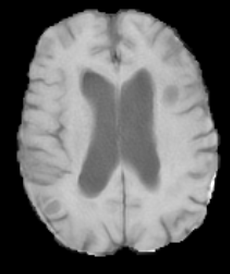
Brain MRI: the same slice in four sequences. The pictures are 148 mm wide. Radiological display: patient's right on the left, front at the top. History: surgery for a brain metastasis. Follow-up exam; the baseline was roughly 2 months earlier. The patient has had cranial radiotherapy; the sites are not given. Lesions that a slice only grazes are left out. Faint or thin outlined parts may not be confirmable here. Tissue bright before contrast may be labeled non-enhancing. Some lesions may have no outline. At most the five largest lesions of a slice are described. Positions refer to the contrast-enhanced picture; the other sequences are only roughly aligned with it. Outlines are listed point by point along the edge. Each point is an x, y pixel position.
Pre-contrast T1-weighted image.
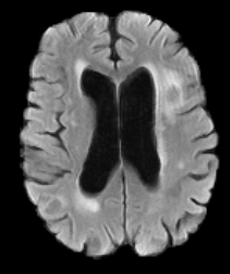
T2 FLAIR image.
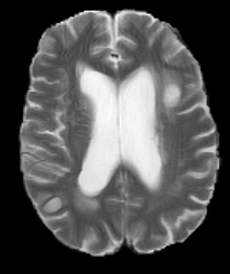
T2-weighted image.
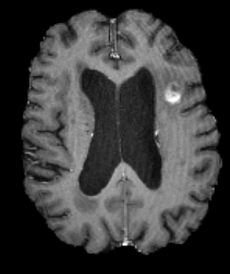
Post-contrast T1-weighted image.
There is a surgical cavity in the right parietal lobe, 13 × 8 mm on this slice. Position: outline (55, 197) (59, 197) (62, 202) (62, 207) (58, 211) (44, 211) (44, 206). In the left frontal lobe there is a metastasis, 15 × 13 mm. A non-enhancing core lies within it. Surrounding edema measures 35 × 19 mm on this slice. Position: outline (169, 82) (178, 82) (182, 92) (181, 101) (174, 104) (164, 101) (164, 91) (167, 88).